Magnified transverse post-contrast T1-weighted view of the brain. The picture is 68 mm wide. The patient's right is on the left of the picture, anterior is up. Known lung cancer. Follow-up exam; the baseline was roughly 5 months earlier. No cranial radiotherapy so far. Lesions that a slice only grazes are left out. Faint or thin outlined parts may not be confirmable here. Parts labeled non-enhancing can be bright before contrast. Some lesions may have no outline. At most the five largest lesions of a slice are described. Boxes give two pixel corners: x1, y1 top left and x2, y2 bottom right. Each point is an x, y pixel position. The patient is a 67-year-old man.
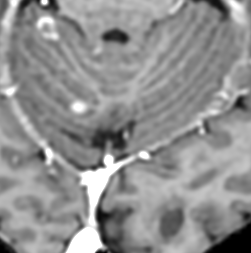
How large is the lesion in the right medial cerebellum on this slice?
About 5 mm.
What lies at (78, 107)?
An enhancing lesion in the right medial cerebellum measures 5 mm.